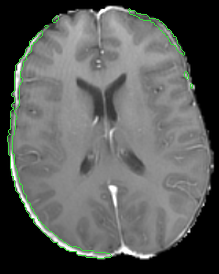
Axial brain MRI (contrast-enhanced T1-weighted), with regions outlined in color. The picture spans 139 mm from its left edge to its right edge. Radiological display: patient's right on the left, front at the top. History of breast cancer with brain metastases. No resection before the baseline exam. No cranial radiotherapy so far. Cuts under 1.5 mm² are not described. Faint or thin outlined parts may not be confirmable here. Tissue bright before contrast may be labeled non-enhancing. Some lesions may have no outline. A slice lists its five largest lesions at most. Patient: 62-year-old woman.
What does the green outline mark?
A thin, surface-based enhancing metastasis, 150 mm long and up to 5 mm thick, lies over the right cerebral hemisphere. In the right frontal lobe there is a lesion, 2 mm. Its enhancement is faint at this level. There is a lesion at the surface of the right frontal lobe, measuring 4 mm. It is faint on this slice. A sheet-like enhancing lesion over the left frontal region measures 64 mm from end to end in three parts. It barely stands out from the surrounding brain here.